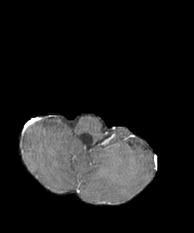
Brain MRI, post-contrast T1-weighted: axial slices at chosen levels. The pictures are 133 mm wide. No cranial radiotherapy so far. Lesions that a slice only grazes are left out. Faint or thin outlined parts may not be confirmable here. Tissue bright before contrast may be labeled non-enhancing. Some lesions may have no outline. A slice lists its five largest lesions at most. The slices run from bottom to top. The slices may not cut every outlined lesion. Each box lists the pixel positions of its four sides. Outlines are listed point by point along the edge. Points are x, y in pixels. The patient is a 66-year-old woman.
Slice 1: No lesion marked on this slice.
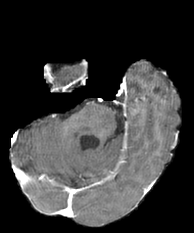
Slice 2: No metastasis recorded here.
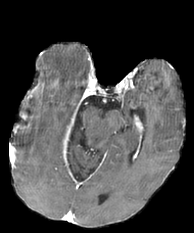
Slice 3: Surgical cavity in the right temporal lobe, 49 × 14 mm; outline (39, 68) (42, 72) (42, 77) (46, 86) (41, 94) (43, 98) (40, 102) (35, 121) (31, 128) (26, 130) (21, 129) (12, 135) (14, 131) (13, 125) (17, 124) (20, 121) (20, 119) (17, 116) (21, 107) (20, 104) (31, 87) (35, 75) (38, 74) (36, 74) (36, 69).
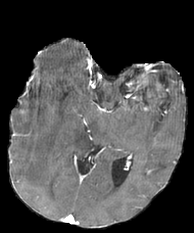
Slice 4: No metastasis is outlined at this level.
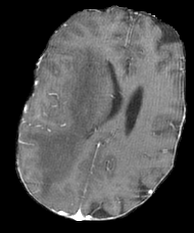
Slice 5: No metastasis is outlined at this level.
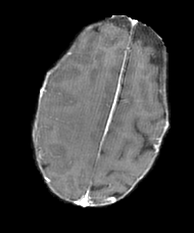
Slice 6: No metastasis recorded here.
Findings: The exam has no outlined metastasis. Surgical cavity in the right temporal lobe, 49 × 14 mm, with no outlined tumor touching it.